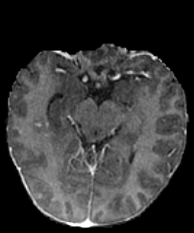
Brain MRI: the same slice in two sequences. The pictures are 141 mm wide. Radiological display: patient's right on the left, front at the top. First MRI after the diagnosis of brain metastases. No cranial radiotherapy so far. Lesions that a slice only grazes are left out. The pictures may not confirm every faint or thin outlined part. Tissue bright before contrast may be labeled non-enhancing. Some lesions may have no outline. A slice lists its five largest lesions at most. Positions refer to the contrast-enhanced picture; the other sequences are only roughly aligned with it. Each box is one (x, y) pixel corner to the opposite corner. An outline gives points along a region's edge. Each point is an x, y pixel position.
Contrast-enhanced T1-weighted image.
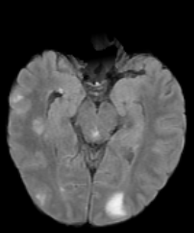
FLAIR image.
Findings: A thin, surface-based enhancing metastasis over the right cerebral hemisphere measures 75 mm long and up to 3 mm thick. Edema of 10 × 7 mm is outlined next to it on this slice. Location in the picture: (13, 159). A poorly enhancing lesion, 3 mm, lies in the right temporal lobe. No surrounding edema is seen on this slice. In the picture: box (19, 130) to (22, 133). A poorly enhancing lesion, 5 × 4 mm, lies in the right temporal lobe. Surrounding edema measures 12 × 8 mm on this slice. Position: outline 37,122 41,122 42,123 42,127 41,128 39,128 37,126 36,126 36,123. A poorly enhancing lesion, 5 mm, lies in the right occipital lobe. The bright T2/FLAIR signal around it joins that of the neighboring lesion. Position: box (37, 193) to (42, 199). In the right temporal lobe there is an enhancing lesion, 3 mm. It shares the same area of edema. Location in the picture: box (45, 122) to (49, 126).
Impression: Multiple brain metastases.